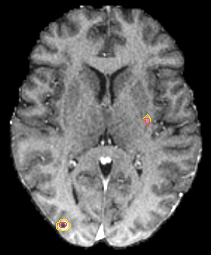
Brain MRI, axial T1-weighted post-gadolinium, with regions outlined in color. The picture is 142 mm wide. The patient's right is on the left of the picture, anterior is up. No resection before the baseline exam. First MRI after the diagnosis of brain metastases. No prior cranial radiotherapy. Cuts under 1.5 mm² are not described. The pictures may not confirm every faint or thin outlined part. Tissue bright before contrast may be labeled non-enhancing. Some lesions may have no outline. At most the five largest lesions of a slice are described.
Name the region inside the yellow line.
In the right parieto-occipital region there is an enhancing metastasis, 9 × 8 mm. Its center does not enhance. A lesion in the left deep gray matter measures 7 × 4 mm.
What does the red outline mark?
The non-enhancing core, 5 mm.